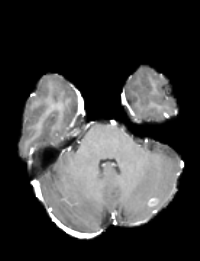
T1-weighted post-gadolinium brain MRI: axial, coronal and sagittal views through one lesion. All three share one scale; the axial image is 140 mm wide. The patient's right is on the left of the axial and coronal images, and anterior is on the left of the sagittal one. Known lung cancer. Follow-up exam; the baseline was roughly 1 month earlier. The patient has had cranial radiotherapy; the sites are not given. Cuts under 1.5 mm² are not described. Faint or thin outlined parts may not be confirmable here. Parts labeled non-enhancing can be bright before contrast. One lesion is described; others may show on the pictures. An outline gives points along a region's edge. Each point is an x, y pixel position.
Axial: 9 × 7 mm, outline 149,199 159,199 158,206 149,207 148,206.
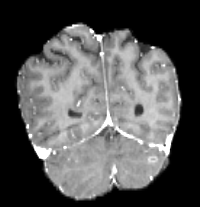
Coronal: 8 × 8 mm, outline 148,157 158,157 159,161 156,165 149,165.
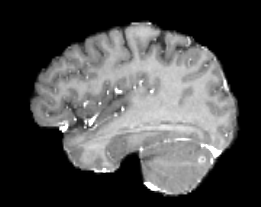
Sagittal: 8 × 7 mm, outline 199,157 207,157 206,165 199,165 197,163.
{"lesion": "enhancing lesion in the left cerebellar hemisphere", "size": "9 × 7 mm axial, 6 mm high, 0.19 mL"}